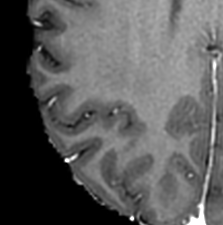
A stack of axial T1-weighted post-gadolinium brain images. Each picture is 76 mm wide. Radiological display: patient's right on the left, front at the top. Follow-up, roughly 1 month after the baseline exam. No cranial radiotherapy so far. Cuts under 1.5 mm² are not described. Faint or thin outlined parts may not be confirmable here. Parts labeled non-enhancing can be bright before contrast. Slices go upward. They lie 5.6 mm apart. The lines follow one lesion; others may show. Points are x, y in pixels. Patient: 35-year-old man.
Slice 1: the lesion has no outline here.
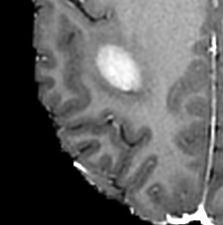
Slice 2: 22 × 13 mm, with a part labeled non-enhancing, (116, 66).
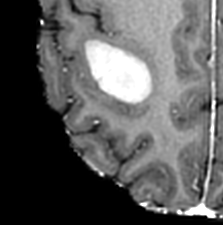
Slice 3: 30 × 17 mm, with a part labeled non-enhancing, (120, 74).
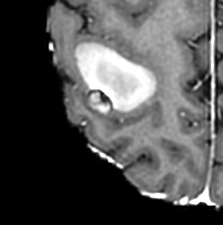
Slice 4: 32 × 21 mm, with a part labeled non-enhancing, (115, 82).
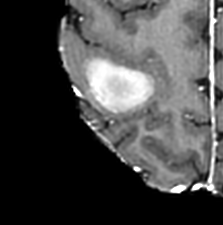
Slice 5: 29 × 18 mm, with a part labeled non-enhancing, (118, 88).
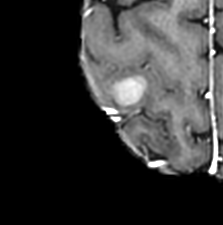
Slice 6: 17 × 12 mm, with a part labeled non-enhancing, (125, 93).
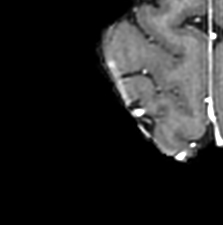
Slice 7: the lesion has no outline here.
The images show a lesion in the right frontoparietal region. Overall size: 32 × 21 mm axially, 32 mm craniocaudally; volume 8.4 mL. The part labeled non-enhancing makes up 98% of its volume.